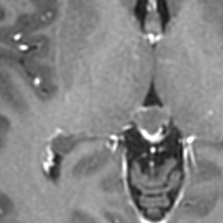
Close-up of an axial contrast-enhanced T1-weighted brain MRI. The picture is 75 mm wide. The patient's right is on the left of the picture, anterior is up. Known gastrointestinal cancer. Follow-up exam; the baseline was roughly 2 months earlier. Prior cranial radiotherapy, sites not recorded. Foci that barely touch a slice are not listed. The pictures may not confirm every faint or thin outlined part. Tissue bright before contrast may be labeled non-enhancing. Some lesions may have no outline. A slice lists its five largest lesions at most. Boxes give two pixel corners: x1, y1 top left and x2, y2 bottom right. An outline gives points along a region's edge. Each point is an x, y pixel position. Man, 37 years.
Findings: A metastatic lesion, 14 × 12 mm in four parts, lies near the midline. Position: largest parts at outline 139,106 150,108 150,111 135,113 134,114 137,117 137,123 134,123 131,118 131,112 133,108 and outline 159,126 162,127 161,135 150,139 149,136 145,134 146,131 150,134 152,134 157,131 and box x1=155 y1=106 x2=170 y2=116.
Impression: Metastatic lesion near the midline.